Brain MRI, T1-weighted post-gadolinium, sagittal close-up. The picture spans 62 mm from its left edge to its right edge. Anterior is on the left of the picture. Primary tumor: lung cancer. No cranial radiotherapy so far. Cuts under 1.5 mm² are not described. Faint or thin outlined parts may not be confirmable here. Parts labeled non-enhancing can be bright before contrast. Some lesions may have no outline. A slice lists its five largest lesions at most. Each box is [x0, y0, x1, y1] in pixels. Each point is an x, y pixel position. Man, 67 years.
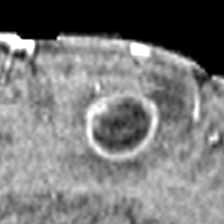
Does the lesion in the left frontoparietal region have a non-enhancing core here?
Yes, a non-enhancing core is outlined in it.
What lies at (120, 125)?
A centrally non-enhancing metastasis in the left frontoparietal region measures 23 × 20 mm. It is ring-enhancing.